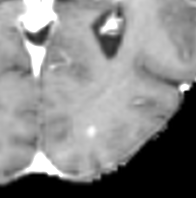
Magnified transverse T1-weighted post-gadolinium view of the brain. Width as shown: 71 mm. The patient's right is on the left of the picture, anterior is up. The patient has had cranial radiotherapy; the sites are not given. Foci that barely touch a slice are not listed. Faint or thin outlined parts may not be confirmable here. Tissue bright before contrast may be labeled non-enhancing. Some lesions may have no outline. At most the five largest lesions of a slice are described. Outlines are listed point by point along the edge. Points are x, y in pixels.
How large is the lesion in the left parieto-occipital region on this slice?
About 5 × 5 mm.
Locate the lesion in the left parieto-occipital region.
Outline (90, 124) (100, 131) (95, 138) (84, 135).